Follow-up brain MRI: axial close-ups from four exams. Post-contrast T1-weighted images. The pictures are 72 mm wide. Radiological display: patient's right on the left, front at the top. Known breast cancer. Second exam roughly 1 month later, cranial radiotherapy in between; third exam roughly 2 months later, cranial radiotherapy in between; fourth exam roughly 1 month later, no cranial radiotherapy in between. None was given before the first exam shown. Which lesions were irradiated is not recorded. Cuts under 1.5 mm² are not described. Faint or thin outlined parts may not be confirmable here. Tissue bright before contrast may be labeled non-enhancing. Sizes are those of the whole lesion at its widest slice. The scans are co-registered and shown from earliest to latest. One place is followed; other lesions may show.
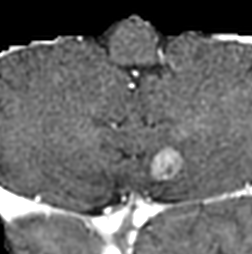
First exam: 11 × 10 mm, 0.61 mL.
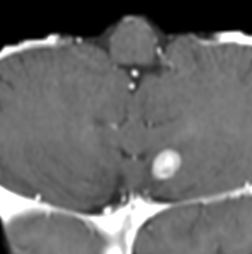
Second exam: 11 × 9 mm, 0.52 mL.
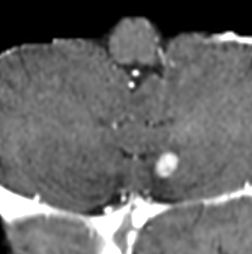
Third exam: 9 × 7 mm, 0.31 mL.
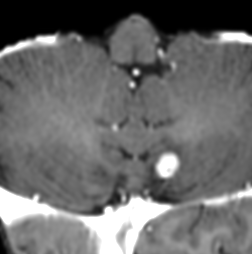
Fourth exam: 9 × 7 mm, 0.33 mL.
- A lesion in the left cerebellar hemisphere is followed.
- On the second exam, it shows no clear change in size (11 mm, previously 11 mm).
- On the third exam, it is smaller: 9 mm, previously 11 mm.
- On the fourth exam, it shows no clear change in size (9 mm, previously 9 mm).